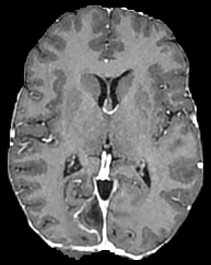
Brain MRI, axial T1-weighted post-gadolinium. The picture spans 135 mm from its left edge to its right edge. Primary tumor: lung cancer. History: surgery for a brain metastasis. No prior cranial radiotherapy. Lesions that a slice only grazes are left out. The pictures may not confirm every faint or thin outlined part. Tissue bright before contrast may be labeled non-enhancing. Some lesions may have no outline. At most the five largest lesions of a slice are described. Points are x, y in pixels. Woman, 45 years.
Findings: Postoperative cavity in the right parieto-occipital region, 31 × 17 mm. Position: (92, 217). In the right parieto-occipital region there is enhancing tissue at the cavity margin, 31 × 15 mm in two parts. Location in the picture: parts at (91, 230) and (89, 199).
Impression: Enhancement along the surgical cavity in the right parieto-occipital region.